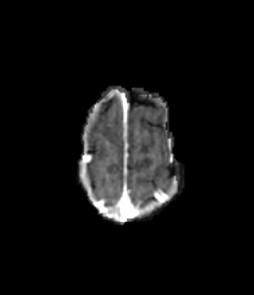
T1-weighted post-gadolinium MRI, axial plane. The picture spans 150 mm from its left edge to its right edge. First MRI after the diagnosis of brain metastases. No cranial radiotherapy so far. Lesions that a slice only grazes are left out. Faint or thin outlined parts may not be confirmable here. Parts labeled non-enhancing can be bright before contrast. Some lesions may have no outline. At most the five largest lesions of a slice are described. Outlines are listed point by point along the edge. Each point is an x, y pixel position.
Findings: Four lesions are outlined on this slice. Over the right frontoparietal region there is a thin, surface-based enhancing metastasis, 35 mm long and up to 5 mm thick. In the picture: outline 81,170 84,171 84,174 89,178 89,181 92,183 93,190 95,191 96,194 96,198 99,200 100,204 108,211 109,214 111,213 116,214 116,219 105,217 92,204 91,200 88,197 88,193 84,187 83,183 80,180 80,171. A plaque-like enhancing deposit, 30 × 9 mm, lies over the right frontal region. Location in the picture: outline 104,96 108,99 108,106 96,115 102,119 102,123 96,125 95,130 88,133 89,138 84,142 84,127 88,122 89,115 91,114 95,104 100,102. There is a sheet-like enhancing lesion over the left parieto-occipital region, measuring 14 × 7 mm. In the picture: outline 150,198 157,199 162,205 157,206 154,210 148,211 147,213 141,215 140,210 142,210 143,207 148,204 148,200. There is a thin, surface-based enhancing metastasis over the left frontoparietal region, measuring 14 mm long and up to 5 mm thick. Location in the picture: outline 175,176 178,182 178,190 174,197 169,199 166,197 166,193 169,190 172,178.
Impression: Multiple brain metastases.